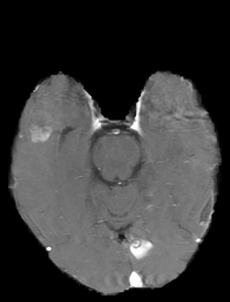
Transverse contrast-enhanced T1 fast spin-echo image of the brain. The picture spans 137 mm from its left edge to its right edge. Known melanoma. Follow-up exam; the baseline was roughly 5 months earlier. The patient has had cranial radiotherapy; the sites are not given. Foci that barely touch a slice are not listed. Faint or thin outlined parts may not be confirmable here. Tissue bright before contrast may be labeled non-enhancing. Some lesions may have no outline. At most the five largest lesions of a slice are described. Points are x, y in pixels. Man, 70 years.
Two lesions are outlined on this slice. There is a metastatic lesion in the right temporal lobe, measuring 14 × 9 mm. It has a part labeled non-enhancing. Position: (44, 134). A metastatic lesion, 16 × 12 mm, lies near the tentorium on the left. It has a part labeled non-enhancing. Position: (141, 247).